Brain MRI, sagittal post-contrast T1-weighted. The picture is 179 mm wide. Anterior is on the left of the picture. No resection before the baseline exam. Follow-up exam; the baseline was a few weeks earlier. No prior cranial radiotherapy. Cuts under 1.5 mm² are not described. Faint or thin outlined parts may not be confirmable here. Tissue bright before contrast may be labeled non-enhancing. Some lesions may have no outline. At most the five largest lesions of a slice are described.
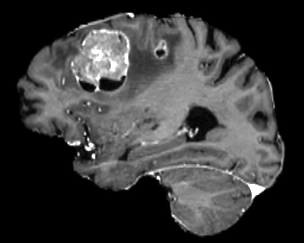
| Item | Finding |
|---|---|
| Lesions on this slice | 2 |
| Lesion 1 | enhancing mass in the left frontal lobe, 53 × 39 mm in three parts, partly non-enhancing |
| Lesion 2 | enhancing mass in the left frontoparietal region, 13 × 10 mm, non-enhancing center |